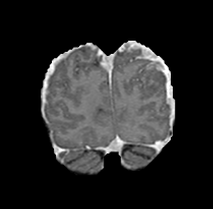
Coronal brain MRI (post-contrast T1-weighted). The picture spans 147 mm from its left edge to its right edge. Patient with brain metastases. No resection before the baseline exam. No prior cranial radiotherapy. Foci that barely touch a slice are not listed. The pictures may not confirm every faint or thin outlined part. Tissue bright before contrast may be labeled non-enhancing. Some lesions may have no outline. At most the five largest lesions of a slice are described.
Two lesions are outlined on this slice. There is a sheet-like enhancing lesion over the right parieto-occipital region, measuring 64 mm from end to end in three parts. A thin, surface-based enhancing metastasis over the left cerebral hemisphere measures 68 mm from end to end in two parts.